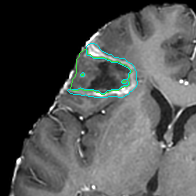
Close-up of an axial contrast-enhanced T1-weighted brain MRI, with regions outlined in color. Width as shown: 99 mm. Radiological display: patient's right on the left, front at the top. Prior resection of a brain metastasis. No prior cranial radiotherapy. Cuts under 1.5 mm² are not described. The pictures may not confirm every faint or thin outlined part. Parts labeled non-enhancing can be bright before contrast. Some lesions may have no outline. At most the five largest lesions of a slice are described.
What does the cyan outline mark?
There is enhancing tissue at the cavity margin in the right fronto-insular region, measuring 36 × 30 mm in two parts.
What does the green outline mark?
There is a surgical cavity in the right frontal lobe, 32 × 24 mm on this slice.